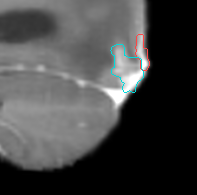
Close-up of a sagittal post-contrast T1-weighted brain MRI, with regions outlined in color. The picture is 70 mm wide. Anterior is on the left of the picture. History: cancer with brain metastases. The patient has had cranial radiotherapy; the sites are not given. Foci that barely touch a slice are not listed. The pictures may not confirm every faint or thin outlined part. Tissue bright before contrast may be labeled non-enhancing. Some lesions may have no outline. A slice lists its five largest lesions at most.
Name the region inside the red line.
Over the right occipital region there is enhancement along the surgical cavity, 13 mm long and up to 4 mm thick.
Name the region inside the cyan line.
A resection cavity of 18 × 11 mm lies near the tentorium on the right.